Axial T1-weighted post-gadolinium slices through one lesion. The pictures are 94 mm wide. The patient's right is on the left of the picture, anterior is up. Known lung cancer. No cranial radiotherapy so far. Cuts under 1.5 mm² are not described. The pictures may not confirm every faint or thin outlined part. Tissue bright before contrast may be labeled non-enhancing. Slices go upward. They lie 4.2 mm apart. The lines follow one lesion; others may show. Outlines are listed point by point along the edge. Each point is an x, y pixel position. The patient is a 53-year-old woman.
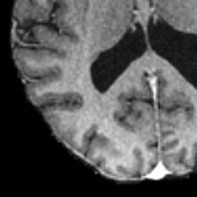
Slice 1: the lesion has no outline here.
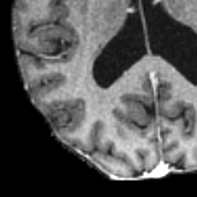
Slice 2: 31 mm long and up to 3 mm thick, outline (75, 148) (80, 148) (85, 154) (88, 152) (91, 156) (95, 157) (100, 162) (101, 166) (113, 174) (118, 176) (133, 177) (133, 180) (114, 180) (113, 178) (105, 175) (98, 167) (92, 166) (89, 162) (85, 160) (85, 157) (75, 151).
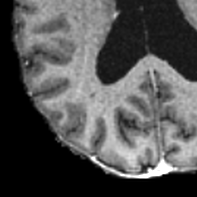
Slice 3: 27 mm from end to end in two parts, parts at outline (91, 157) (95, 157) (95, 158) (98, 161) (104, 163) (104, 164) (107, 167) (111, 167) (113, 170) (116, 170) (117, 171) (125, 171) (127, 174) (131, 174) (132, 175) (131, 177) (128, 176) (126, 176) (123, 177) (119, 175) (118, 176) (113, 175) (111, 174) (110, 172) (108, 172) (105, 173) (104, 169) (102, 167) (98, 166) (95, 162) (92, 161) (91, 160) and outline (136, 174) (140, 174) (142, 176) (144, 177) (135, 177).
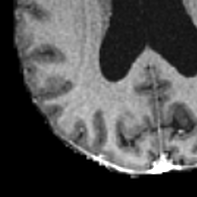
Slice 4: 37 mm long and up to 5 mm thick, outline (73, 145) (85, 148) (87, 152) (91, 154) (93, 152) (99, 152) (107, 161) (119, 163) (122, 167) (126, 167) (128, 170) (139, 170) (144, 171) (145, 174) (130, 177) (125, 172) (120, 172) (110, 166) (105, 166) (103, 163) (100, 165) (97, 161) (92, 161) (84, 153) (77, 151).
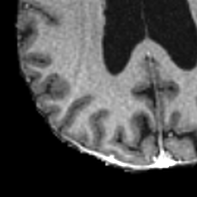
Slice 5: 38 mm long and up to 5 mm thick, outline (72, 140) (80, 142) (83, 146) (90, 148) (93, 151) (105, 152) (107, 155) (116, 157) (118, 160) (137, 162) (143, 167) (143, 170) (127, 172) (117, 163) (100, 160) (98, 157) (89, 155) (86, 152) (78, 151) (76, 146) (67, 146) (67, 143).
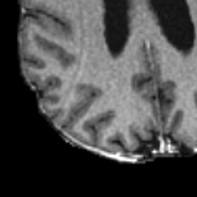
Slice 6: 32 mm long and up to 4 mm thick, outline (74, 141) (81, 142) (84, 145) (95, 146) (102, 151) (113, 152) (116, 155) (135, 155) (136, 161) (131, 163) (128, 161) (112, 160) (110, 157) (94, 153) (88, 148) (82, 148) (79, 145) (72, 145).
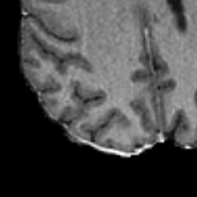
Slice 7: 35 mm long and up to 3 mm thick, outline (78, 138) (82, 138) (84, 141) (89, 140) (94, 145) (99, 147) (103, 146) (106, 148) (118, 148) (121, 151) (126, 152) (133, 152) (135, 148) (143, 148) (145, 145) (150, 147) (145, 148) (139, 155) (124, 157) (116, 155) (114, 153) (100, 151) (98, 148) (85, 145) (83, 142) (82, 142) (78, 145).
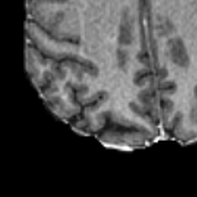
Slice 8: 16 mm long and up to 3 mm thick, outline (102, 140) (111, 142) (113, 145) (132, 146) (133, 151) (121, 151) (118, 148) (105, 147) (101, 145) (100, 141).
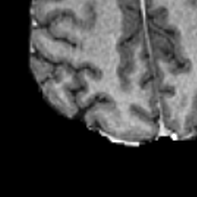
Slice 9: 20 mm long and up to 3 mm thick, outline (100, 131) (111, 133) (113, 136) (124, 138) (130, 142) (139, 142) (139, 145) (133, 147) (125, 145) (123, 142) (111, 142) (108, 138) (101, 136).
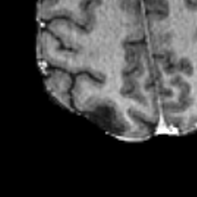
Slice 10: the lesion has no outline here.
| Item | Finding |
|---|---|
| Lesion | thin, surface-based enhancing metastasis over the right parieto-occipital region |
| Size | 38 mm in the axial plane and 31 mm in height, 2.0 mL |